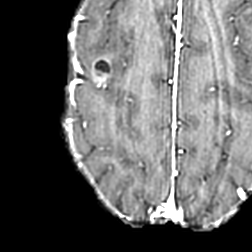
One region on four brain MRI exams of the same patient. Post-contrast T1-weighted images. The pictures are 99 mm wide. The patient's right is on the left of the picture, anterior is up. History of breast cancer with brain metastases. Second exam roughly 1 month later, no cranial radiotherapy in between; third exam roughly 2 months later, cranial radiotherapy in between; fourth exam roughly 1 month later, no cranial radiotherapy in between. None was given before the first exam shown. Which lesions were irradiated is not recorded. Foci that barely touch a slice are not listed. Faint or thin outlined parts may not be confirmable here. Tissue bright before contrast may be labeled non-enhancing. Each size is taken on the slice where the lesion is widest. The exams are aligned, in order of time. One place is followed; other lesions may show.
First exam: 13 × 9 mm, 0.52 mL.
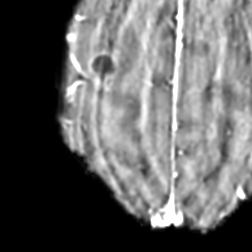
Second exam: 15 × 13 mm, 1.0 mL.
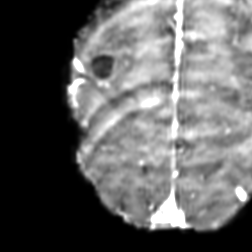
Third exam: 15 × 13 mm, 1.2 mL, faint.
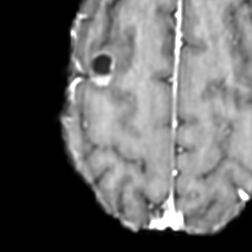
Fourth exam: 16 × 12 mm, 1.0 mL.
Target: a metastasis in the right frontal lobe. On the second exam, it measures 15 mm, previously 13 mm (volume 0.52 to 1.0 mL). On the third exam, it is about the same size (15 and 15 mm). On the fourth exam, it measures 16 mm against 15 mm before (volume 1.2 to 1.0 mL).